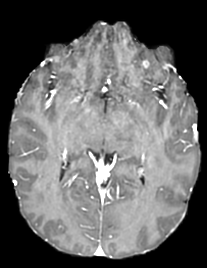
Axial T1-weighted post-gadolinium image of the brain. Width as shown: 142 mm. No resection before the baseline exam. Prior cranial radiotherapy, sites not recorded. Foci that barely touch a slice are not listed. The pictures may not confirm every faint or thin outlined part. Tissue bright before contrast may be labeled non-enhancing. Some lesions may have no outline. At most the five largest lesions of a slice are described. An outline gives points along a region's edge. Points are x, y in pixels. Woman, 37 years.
In the left frontal lobe there is an enhancing nodule, 7 × 6 mm. Location in the picture: outline 146,58 150,62 148,68 142,67 142,61.